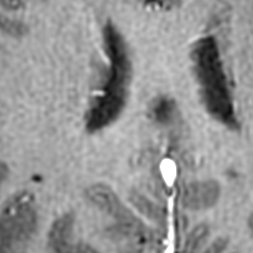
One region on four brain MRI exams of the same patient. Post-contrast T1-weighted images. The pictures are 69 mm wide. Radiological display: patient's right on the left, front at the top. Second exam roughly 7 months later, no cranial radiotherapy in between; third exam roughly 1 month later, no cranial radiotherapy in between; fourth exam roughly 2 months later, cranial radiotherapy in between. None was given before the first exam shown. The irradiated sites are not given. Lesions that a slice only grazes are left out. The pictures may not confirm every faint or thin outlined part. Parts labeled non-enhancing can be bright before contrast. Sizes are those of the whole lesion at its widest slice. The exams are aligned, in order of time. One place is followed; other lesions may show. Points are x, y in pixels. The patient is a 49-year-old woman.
First exam: no lesion outlined at this place.
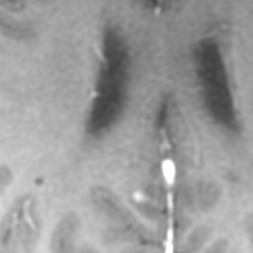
Second exam: 5 × 4 mm, 0.03 mL, (139, 196).
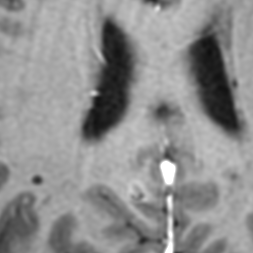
Third exam: 8 × 5 mm, 0.08 mL, faint, (145, 192).
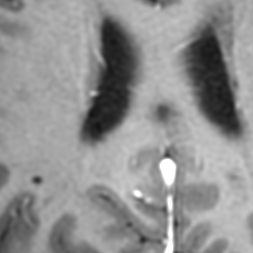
Fourth exam: 6 × 3 mm, 0.06 mL, (138, 193).
- The images follow a metastasis in the right cerebral hemisphere.
- On the second exam, it is new, measuring 5 mm.
- On the third exam, it has grown from 5 to 8 mm (volume 0.03 to 0.08 mL).
- On the fourth exam, it measures 6 mm, previously 8 mm (volume 0.08 to 0.06 mL).